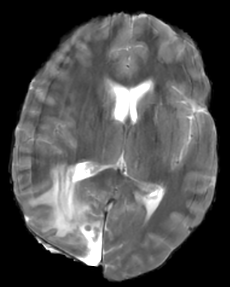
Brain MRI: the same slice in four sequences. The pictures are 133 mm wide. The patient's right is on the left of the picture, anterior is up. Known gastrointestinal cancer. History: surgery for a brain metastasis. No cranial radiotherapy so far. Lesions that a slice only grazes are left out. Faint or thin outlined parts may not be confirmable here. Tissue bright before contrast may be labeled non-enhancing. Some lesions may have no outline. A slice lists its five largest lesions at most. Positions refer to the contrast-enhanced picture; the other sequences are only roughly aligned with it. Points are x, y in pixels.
T2-weighted image.
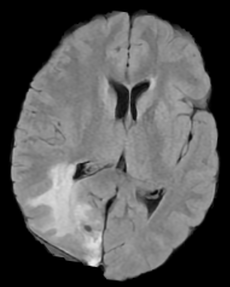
FLAIR image.
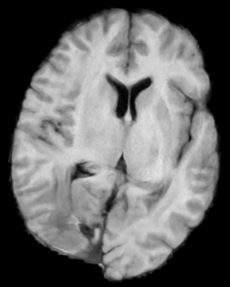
Pre-contrast T1-weighted image.
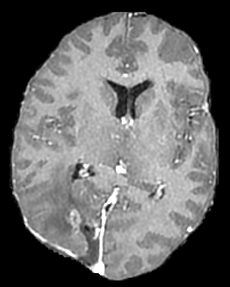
T1-weighted post-gadolinium image.
{"cavity": "near the tentorium on the right, 33 × 17 mm, edema 51 × 39 mm; (92, 247)", "lesion 1": "enhancement along the surgical cavity in the right parieto-occipital region, 12 × 10 mm in two parts, within the edema around the cavity; parts at (76, 212) and (72, 224)", "lesion 2": "enhancing tissue at the cavity margin in the right parieto-occipital region, 6 × 4 mm, within the edema around the cavity; (95, 224)"}